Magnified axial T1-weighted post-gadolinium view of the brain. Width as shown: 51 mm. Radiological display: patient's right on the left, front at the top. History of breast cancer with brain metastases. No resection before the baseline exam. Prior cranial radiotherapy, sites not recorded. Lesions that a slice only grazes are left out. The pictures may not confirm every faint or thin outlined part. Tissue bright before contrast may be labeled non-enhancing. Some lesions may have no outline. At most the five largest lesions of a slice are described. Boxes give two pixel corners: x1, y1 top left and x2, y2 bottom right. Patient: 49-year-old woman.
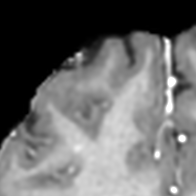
A faint lesion, 4 mm, lies in the right frontal lobe. In the picture: box x1=72 y1=144 x2=85 y2=152.